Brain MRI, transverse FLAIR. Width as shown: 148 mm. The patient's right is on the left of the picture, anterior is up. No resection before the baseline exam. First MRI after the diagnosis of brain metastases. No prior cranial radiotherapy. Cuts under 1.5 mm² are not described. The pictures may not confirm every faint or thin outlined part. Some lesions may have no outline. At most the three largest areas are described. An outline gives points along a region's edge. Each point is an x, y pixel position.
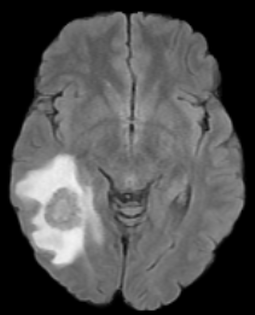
Findings: Edema of 66 × 54 mm surrounds a 28 × 25 mm lesion in the right cerebral hemisphere. Extent of the bright signal: outline (61, 153) (71, 154) (76, 161) (82, 188) (93, 190) (104, 239) (98, 243) (88, 234) (84, 254) (68, 266) (57, 267) (52, 264) (51, 254) (34, 246) (30, 237) (34, 230) (29, 222) (31, 213) (25, 210) (15, 187) (29, 170) (38, 169), with a gap at outline (62, 186) (75, 187) (84, 202) (84, 221) (72, 233) (61, 233) (45, 222) (46, 202).
Impression: Perilesional edema.